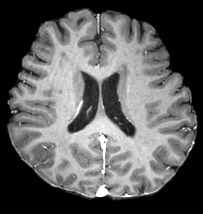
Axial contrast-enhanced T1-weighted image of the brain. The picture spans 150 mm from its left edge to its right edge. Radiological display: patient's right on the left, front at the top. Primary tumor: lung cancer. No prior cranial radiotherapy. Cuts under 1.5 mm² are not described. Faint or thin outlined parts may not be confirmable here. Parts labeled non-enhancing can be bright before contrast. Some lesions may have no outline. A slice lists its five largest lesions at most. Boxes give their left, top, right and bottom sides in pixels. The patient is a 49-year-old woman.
In the left parietal lobe there is a lesion, 7 × 5 mm. It has a part labeled non-enhancing. In the picture: box left=140, top=146, right=149, bottom=153.